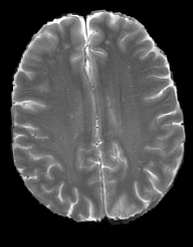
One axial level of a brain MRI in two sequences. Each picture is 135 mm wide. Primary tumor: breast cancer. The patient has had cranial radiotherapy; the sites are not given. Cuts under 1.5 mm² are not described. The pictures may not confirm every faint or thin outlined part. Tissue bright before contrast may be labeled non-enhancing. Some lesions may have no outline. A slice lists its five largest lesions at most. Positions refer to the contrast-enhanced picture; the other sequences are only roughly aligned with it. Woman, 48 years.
T2-weighted image.
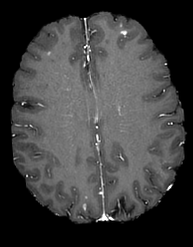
Post-contrast T1-weighted image.
- Six lesions are outlined on this slice.
- In the right frontal lobe there is an enhancing lesion, 4 mm.
- There is an enhancing metastasis in the right parieto-occipital region, measuring 6 × 4 mm.
- A metastasis in the right parietal lobe measures 2 mm.
- In the paramedian parietal region there is an enhancing metastasis, 2 mm.
- There is an enhancing nodule in the left frontal lobe, measuring 5 × 4 mm.